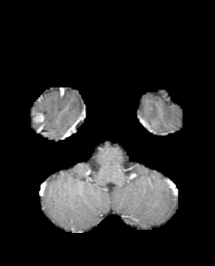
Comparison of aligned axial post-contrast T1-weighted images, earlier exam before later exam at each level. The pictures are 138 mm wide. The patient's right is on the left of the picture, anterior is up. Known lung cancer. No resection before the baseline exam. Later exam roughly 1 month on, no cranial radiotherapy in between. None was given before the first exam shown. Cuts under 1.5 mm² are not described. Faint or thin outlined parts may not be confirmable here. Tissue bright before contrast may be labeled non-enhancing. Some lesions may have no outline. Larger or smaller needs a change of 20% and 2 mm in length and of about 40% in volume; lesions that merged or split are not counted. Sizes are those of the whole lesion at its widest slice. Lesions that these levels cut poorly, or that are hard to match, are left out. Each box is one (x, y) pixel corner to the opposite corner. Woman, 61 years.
Level 1, earlier: lesion in the right temporal lobe, 8 mm, box (33, 113) to (45, 124).
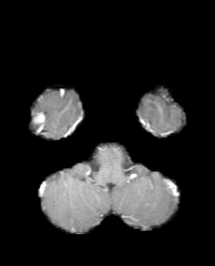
Level 1, later: the lesion in the right temporal lobe measures 10 mm, previously 8 mm (volume 0.19 to 0.33 mL), box (32, 113) to (45, 125).
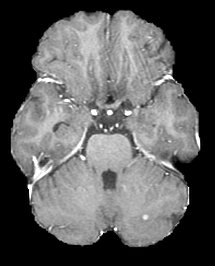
Level 2, earlier: lesion in the left cerebellar hemisphere, 6 mm, box (139, 214) to (149, 220).
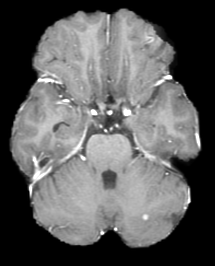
Level 2, later: the lesion in the left cerebellar hemisphere has a volume of 0.08 mL, previously 0.06 mL, box (142, 214) to (148, 220).
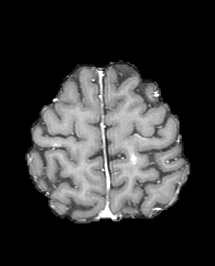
Level 3, earlier: lesion in the right frontoparietal region, 8 mm, box (48, 143) to (60, 148).
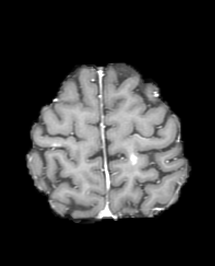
Level 3, later: the lesion in the right frontoparietal region measures 6 mm, previously 8 mm (volume 0.09 to 0.07 mL), box (51, 143) to (61, 148).
Findings: Lesions described: three.